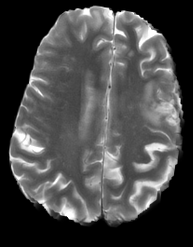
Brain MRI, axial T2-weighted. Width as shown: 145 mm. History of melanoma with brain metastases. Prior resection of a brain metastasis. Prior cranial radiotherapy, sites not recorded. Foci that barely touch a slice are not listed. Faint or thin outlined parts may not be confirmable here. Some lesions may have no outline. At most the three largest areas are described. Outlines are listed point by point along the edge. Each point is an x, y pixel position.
Bright signal of 35 × 22 mm borders the surgical cavity in the left frontal lobe. Extent of the bright signal: outline 148,81 154,81 155,87 152,93 152,95 154,97 154,102 157,108 157,112 160,113 161,110 163,111 163,110 170,110 170,115 169,116 164,116 162,118 161,124 159,126 154,126 149,122 147,122 141,116 139,110 140,98 143,94 143,86. Bright signal of 18 × 11 mm, edema or treatment change, lies around an 8 × 8 mm lesion in the right frontal region. Extent of the bright signal: outline 98,8 102,9 106,23 100,30 95,31 92,29 91,24 92,18 95,18 98,16 99,13.